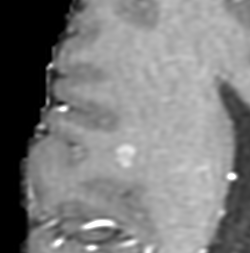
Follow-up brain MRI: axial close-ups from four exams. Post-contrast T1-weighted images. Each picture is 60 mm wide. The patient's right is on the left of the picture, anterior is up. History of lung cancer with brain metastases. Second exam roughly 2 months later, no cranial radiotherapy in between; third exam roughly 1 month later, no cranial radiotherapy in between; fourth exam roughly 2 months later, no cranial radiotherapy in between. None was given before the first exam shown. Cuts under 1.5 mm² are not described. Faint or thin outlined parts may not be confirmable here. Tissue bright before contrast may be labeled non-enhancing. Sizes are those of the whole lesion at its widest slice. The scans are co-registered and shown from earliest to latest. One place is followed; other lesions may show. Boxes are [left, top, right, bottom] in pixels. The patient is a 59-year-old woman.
First exam: 7 × 6 mm, 0.06 mL, box [114, 143, 137, 170].
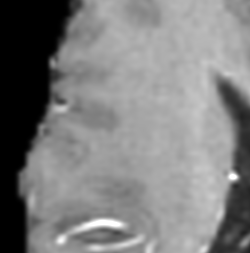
Second exam: no lesion outlined at this place.
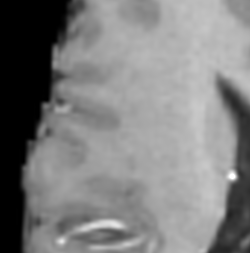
Third exam: no lesion outlined at this place.
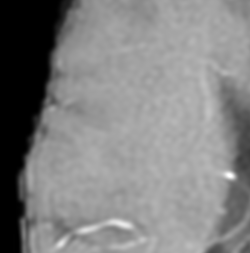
Fourth exam: no lesion outlined at this place.
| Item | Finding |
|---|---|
| Lesion | metastasis in the right frontoparietal region |
| Second exam | is not outlined any more (7 mm before) |
| Third exam | still has no outline |
| Fourth exam | still has no outline |